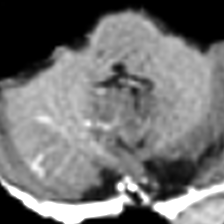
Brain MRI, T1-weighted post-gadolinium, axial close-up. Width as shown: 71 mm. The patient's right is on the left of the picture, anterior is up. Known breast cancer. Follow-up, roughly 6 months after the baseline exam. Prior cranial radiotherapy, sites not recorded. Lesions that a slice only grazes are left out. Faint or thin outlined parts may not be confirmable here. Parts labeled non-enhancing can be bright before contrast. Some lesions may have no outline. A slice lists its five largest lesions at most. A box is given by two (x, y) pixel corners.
Findings: There is a surgical cavity in the brainstem, 6 × 5 mm on this slice. Position: box (108, 61)-(126, 73). Enhancing tissue at the cavity margin, 4 mm, lies in the brainstem. Its enhancement is faint at this level. Position: box (105, 59)-(114, 68).
Impression: Enhancement along the surgical cavity in the brainstem.